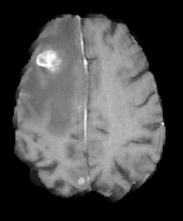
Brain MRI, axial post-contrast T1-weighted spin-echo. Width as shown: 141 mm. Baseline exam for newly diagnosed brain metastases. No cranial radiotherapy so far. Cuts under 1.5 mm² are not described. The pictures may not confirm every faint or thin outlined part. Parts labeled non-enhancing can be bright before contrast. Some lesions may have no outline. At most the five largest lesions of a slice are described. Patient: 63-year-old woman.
Findings: This slice shows two metastases. An enhancing mass in the right frontal lobe measures 19 × 15 mm. It is partly non-enhancing. There is an enhancing nodule in the paramedian parieto-occipital region, measuring 7 × 7 mm.
Impression: Multiple brain metastases.